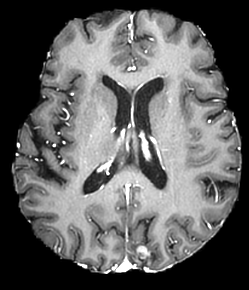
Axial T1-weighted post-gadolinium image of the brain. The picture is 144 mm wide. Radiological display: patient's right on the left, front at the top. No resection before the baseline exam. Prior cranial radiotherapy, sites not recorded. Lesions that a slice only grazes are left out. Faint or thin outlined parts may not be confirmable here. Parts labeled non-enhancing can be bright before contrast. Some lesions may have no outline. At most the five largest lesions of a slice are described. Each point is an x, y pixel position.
Findings: In the left parieto-occipital region there is a lesion, 14 × 11 mm in two parts. It has a part labeled non-enhancing. In the picture: parts at (139, 249) and (148, 262).
Impression: Metastasis in the left parieto-occipital region.